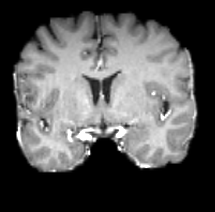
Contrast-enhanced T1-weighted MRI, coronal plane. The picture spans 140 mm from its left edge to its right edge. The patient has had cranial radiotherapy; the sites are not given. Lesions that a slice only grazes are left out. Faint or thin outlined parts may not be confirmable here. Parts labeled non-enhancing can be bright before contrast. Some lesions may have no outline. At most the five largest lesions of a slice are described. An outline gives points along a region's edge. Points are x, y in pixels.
A plaque-like enhancing deposit over the right frontotemporal region measures 19 mm long and up to 4 mm thick. In the picture: outline 18,121 21,121 19,125 19,130 21,132 21,140 23,144 25,145 24,149 18,145 18,142 16,140 16,132 18,131. There is a sheet-like enhancing lesion over the left cerebral hemisphere, measuring 53 mm from end to end in two parts. It is faint on this slice. Position: parts at outline 184,50 189,51 191,57 191,62 193,63 193,69 194,70 193,74 194,78 194,98 196,100 196,108 194,108 194,103 191,102 190,100 190,93 191,92 189,90 190,73 191,72 190,63 189,59 183,54 and outline 194,110 197,110 196,130 191,130 193,126 193,117 194,116 193,112.